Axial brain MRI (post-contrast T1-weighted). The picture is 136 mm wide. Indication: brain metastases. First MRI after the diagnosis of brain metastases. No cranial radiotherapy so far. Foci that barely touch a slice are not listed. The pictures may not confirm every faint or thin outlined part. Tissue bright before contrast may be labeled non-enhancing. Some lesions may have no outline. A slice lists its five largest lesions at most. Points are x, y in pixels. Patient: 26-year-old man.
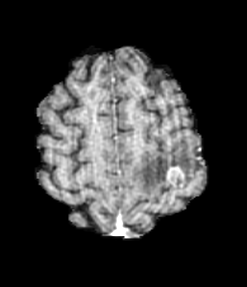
- There is a metastasis in the left frontoparietal region, measuring 13 × 12 mm. A non-enhancing core lies within it. Position: (175, 177).